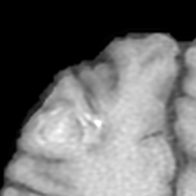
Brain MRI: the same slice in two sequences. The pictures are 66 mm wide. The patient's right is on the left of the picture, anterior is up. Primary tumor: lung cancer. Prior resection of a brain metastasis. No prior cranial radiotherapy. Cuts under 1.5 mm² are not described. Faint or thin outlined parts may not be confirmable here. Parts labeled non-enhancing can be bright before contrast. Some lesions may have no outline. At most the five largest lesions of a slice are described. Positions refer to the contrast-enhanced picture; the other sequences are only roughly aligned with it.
Pre-contrast T1-weighted image.
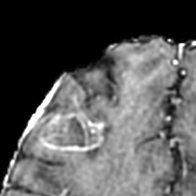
Post-contrast T1-weighted image.
Findings: A resection cavity of 17 × 10 mm lies in the right frontal lobe. There is enhancing tissue at the cavity margin in the right frontal lobe, measuring 22 mm long and up to 4 mm thick.
Impression: Enhancing tissue at the cavity margin in the right frontal lobe.